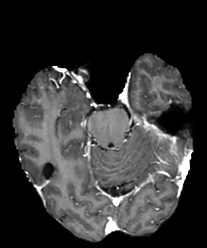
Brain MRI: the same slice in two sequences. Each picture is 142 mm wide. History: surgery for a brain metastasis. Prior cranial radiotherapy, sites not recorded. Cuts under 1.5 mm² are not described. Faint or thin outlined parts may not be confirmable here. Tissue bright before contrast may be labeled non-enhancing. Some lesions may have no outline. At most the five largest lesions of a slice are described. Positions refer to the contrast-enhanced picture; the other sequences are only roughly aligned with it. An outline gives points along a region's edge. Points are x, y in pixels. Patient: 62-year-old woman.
Contrast-enhanced T1-weighted image.
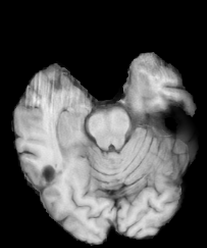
Pre-contrast T1-weighted image.
- A resection cavity of 13 × 11 mm lies in the right temporal lobe. Position: outline 48,162 57,168 53,173 53,177 47,181 41,176 41,172 44,165.
- Enhancement along the surgical cavity in the right temporal lobe measures 9 × 3 mm. Location in the picture: outline 46,180 50,180 50,183 40,189.